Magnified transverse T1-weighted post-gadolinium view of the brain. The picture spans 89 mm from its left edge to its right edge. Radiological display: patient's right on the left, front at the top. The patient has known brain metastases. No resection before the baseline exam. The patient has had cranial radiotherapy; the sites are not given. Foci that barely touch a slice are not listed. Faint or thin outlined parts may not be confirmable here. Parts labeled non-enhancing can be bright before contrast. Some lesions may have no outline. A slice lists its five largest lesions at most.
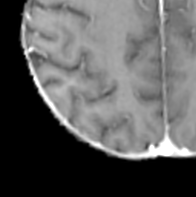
Findings: A thin, surface-based enhancing metastasis over the right parieto-occipital region measures 69 mm long and up to 4 mm thick. There is a sheet-like enhancing lesion over the left cerebral hemisphere, measuring 3 mm in the part shown.
Impression: Multiple brain metastases.